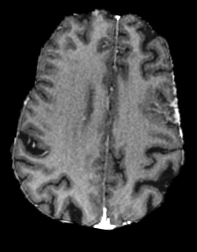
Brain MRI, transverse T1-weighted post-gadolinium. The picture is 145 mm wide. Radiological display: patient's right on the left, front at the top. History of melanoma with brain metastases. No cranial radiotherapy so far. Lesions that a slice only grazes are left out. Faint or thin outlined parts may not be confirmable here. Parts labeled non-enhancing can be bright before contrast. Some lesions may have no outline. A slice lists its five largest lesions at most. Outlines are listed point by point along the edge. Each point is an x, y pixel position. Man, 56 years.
Postoperative cavity in the left frontal lobe, 13 × 7 mm. Position: outline (166, 106) (173, 106) (175, 108) (175, 116) (174, 117) (175, 121) (173, 122) (168, 116) (170, 113) (168, 111) (166, 111). Enhancement along the surgical cavity, 16 × 14 mm in two parts, lies in the left frontal lobe. Position: parts at outline (162, 110) (166, 110) (170, 112) (168, 116) (169, 117) (171, 118) (172, 122) (170, 122) (168, 120) (166, 120) (166, 118) (164, 116) (163, 116) (163, 115) (161, 113) (160, 113) (160, 111) and outline (172, 101) (176, 102) (179, 110) (179, 122) (177, 123) (174, 122) (175, 120) (174, 117) (175, 114) (175, 109) (172, 106) (168, 106) (168, 104).